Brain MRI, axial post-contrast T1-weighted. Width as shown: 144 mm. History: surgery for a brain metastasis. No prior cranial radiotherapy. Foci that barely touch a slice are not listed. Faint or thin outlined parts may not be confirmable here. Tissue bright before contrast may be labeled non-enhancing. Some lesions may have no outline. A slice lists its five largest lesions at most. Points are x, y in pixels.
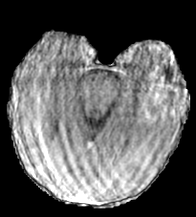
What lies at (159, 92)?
There is enhancement along the surgical cavity in the left cerebral hemisphere, measuring 36 × 24 mm in four parts. A small part of it does not enhance.